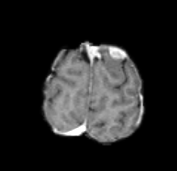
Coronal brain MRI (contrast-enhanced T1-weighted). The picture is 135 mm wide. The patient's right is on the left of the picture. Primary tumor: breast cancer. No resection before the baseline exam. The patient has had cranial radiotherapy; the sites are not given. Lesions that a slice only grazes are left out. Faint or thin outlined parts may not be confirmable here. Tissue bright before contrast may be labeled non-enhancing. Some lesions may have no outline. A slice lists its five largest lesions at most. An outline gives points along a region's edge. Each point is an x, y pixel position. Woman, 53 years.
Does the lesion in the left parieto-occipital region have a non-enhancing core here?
No non-enhancing core is outlined in it.
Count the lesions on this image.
One: 16 × 10 mm in the left parieto-occipital region.
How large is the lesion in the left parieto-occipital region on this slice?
About 16 × 10 mm.